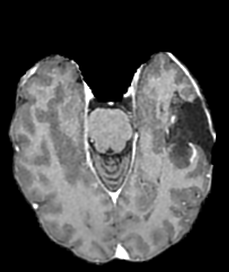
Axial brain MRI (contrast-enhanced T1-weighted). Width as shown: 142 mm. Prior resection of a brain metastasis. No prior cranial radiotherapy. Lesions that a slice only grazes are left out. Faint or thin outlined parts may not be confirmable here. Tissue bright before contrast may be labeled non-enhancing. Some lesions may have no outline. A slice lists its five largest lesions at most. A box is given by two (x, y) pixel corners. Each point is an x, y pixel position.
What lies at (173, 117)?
In the left cerebral hemisphere there is enhancing tissue at the cavity margin, 4 mm.
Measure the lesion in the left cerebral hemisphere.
About 4 mm.